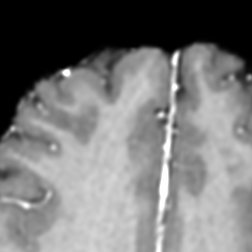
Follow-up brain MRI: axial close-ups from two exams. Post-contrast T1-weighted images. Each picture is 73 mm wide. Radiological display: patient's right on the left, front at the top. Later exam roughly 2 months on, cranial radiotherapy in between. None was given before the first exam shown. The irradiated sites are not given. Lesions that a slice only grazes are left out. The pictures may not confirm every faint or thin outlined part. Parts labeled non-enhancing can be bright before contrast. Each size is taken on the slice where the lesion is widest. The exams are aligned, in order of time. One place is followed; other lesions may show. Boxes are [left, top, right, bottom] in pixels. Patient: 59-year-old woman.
First exam: no lesion outlined at this place.
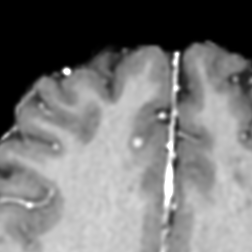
Second exam: 4 mm, 0.02 mL, box [132, 136, 145, 147].
Findings: A metastasis in the right frontal lobe is followed. On the second exam, it was not there before and measures 4 mm.
Impression: New lesion in the right frontal lobe.